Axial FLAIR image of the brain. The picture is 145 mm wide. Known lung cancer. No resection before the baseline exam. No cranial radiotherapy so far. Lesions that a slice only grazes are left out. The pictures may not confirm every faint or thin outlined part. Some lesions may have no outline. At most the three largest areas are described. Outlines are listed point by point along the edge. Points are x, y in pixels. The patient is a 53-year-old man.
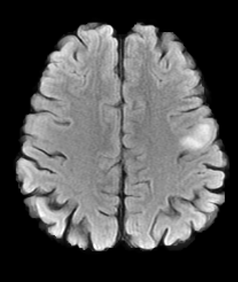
Bright signal of 24 × 15 mm, in keeping with edema, lies around a 5 mm lesion in the left frontoparietal region. Extent of the bright signal: outline 206,120 211,120 216,129 216,136 209,145 203,149 186,149 182,147 180,144 181,138 197,124.